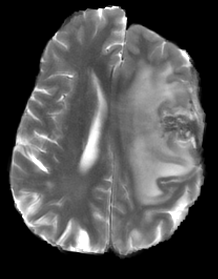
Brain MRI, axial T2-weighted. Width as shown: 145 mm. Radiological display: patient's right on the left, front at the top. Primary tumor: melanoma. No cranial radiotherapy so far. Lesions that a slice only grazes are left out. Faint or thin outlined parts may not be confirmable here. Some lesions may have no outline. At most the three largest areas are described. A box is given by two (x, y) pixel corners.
{"edema 1": "96 × 59 mm in the left frontal lobe; box (121, 62)-(200, 204)"}